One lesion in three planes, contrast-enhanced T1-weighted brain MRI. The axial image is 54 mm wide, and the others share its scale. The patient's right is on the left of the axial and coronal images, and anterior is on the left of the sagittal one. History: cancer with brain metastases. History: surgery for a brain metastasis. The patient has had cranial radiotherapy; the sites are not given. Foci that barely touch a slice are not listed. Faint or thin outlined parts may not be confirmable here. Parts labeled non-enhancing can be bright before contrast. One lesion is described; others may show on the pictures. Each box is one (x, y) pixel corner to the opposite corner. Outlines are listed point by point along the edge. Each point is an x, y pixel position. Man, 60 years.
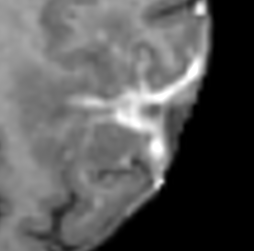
Axial: 30 mm long and up to 8 mm thick, outline 196,61 203,62 206,71 185,91 166,95 164,102 151,110 154,121 164,127 164,147 170,152 165,162 154,159 148,138 125,128 96,124 95,115 104,110 101,108 71,102 74,94 95,94 106,101 122,91 135,90 141,77 154,91 160,91.
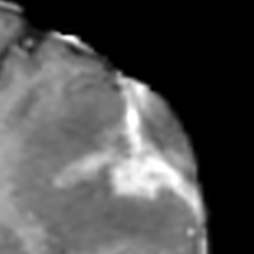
Coronal: 27 mm long and up to 9 mm thick, outline 122,81 135,82 129,90 137,99 134,116 143,158 160,161 184,190 166,187 152,200 122,200 114,192 105,166 93,177 67,176 70,172 67,167 88,154 102,153 106,144 116,144 118,150 126,152 130,143 125,138 106,136 117,131 121,115 127,111 117,87.
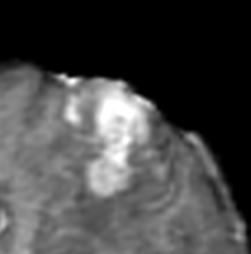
Sagittal: 27 mm long and up to 9 mm thick, box (63, 81) to (149, 200).
Findings: The images show enhancement along the surgical cavity in the left parietal lobe. It extends over 30 mm in the axial plane and 25 mm in height; volume 2.4 mL.